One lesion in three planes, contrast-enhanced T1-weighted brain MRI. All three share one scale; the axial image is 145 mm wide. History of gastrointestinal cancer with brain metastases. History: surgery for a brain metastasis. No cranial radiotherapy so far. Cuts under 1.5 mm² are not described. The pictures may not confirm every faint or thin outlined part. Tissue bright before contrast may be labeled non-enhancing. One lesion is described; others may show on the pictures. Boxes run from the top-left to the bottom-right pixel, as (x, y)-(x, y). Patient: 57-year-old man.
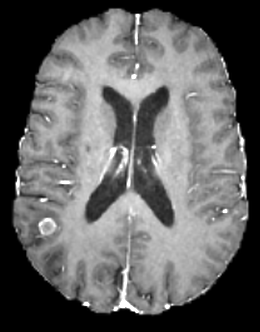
Axial: 12 × 10 mm, box (37, 218)-(58, 235).
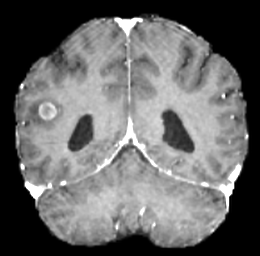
Coronal: 12 × 11 mm, box (39, 101)-(58, 121).
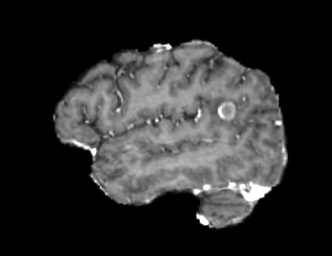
Sagittal: 12 × 11 mm, box (218, 101)-(235, 121).
- The images show an enhancing lesion in the right temporoparietal region.
- It measures 12 × 10 mm in the axial plane and 11 mm in total height, with a volume of 0.63 mL.
- The non-enhancing core makes up 9% of its volume.